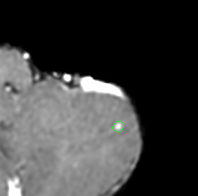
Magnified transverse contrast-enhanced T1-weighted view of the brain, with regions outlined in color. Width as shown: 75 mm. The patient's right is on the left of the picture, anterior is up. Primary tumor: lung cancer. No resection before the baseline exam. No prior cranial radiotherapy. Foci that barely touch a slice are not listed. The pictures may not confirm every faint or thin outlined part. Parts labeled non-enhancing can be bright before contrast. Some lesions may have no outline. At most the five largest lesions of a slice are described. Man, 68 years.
Green: tumor.
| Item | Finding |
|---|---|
| Lesion 1 | metastasis in the left cerebellar hemisphere, 4 mm |